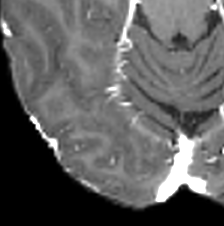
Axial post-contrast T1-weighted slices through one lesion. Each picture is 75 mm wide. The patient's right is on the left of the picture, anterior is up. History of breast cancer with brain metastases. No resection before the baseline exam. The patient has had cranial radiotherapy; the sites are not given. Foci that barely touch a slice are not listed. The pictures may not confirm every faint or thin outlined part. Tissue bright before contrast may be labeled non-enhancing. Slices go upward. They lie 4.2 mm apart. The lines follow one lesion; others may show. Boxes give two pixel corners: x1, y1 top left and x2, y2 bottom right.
Slice 1: the lesion has no outline here.
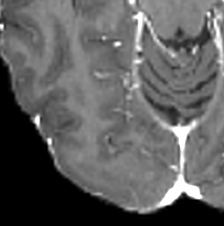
Slice 2: 13 × 10 mm, with a part labeled non-enhancing, box x1=126 y1=180 x2=164 y2=208.
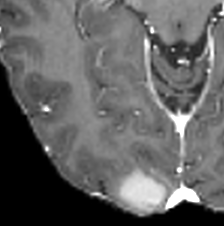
Slice 3: 20 × 17 mm, with a part labeled non-enhancing, box x1=115 y1=166 x2=172 y2=214.
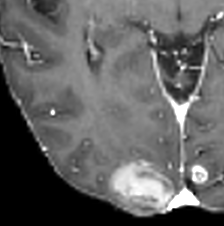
Slice 4: 23 × 18 mm, with a part labeled non-enhancing, box x1=111 y1=159 x2=174 y2=210.
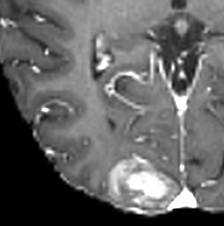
Slice 5: 25 × 18 mm, with a part labeled non-enhancing, box x1=109 y1=157 x2=181 y2=214.
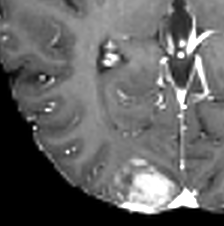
Slice 6: 21 × 17 mm, with a part labeled non-enhancing, box x1=115 y1=159 x2=174 y2=214.
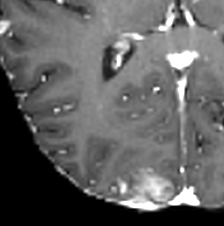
Slice 7: 18 × 14 mm, with a part labeled non-enhancing, box x1=117 y1=168 x2=172 y2=210.
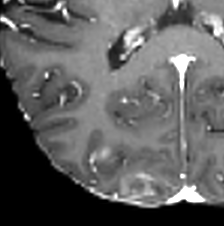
Slice 8: 11 × 9 mm, box x1=123 y1=172 x2=156 y2=199.
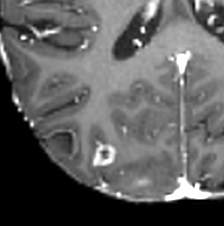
Slice 9: 3 mm, box x1=137 y1=180 x2=146 y2=187.
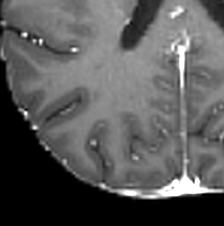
Slice 10: the lesion has no outline here.
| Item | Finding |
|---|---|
| Lesion | metastasis in the right occipital lobe |
| Size | 25 × 18 mm axial, 31 mm high, 5.5 mL |
| Part labeled non-enhancing | 63% |